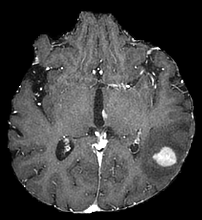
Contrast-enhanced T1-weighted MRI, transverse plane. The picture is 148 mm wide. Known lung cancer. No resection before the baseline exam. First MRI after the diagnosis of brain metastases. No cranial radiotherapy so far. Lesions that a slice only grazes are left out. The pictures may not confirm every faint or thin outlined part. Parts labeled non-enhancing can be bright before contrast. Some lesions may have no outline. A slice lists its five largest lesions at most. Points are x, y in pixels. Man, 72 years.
Findings: Two metastases lie at this level. Near the midline there is an enhancing metastasis, 8 × 4 mm. Position: (104, 115). In the left temporoparietal region there is a metastatic lesion, 20 × 16 mm. In the picture: (166, 156).
Impression: Multiple brain metastases.